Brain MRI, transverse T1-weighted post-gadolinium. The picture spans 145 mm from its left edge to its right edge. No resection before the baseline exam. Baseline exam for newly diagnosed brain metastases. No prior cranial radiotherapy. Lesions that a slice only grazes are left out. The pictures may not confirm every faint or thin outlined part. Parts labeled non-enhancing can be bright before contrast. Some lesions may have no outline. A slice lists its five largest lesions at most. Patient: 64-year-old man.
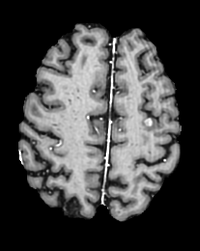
Findings: An enhancing metastasis, 8 × 7 mm, lies in the left frontal lobe.
Impression: Enhancing metastasis in the left frontal lobe.